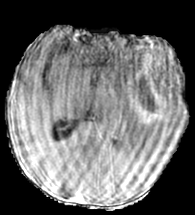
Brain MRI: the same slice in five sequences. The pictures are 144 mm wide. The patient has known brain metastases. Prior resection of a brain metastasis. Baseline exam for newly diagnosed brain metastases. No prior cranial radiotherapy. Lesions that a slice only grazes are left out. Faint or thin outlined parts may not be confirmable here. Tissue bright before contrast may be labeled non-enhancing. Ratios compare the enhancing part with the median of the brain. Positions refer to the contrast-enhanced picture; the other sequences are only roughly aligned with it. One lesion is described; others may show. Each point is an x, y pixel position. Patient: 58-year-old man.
Contrast-enhanced T1-weighted image.
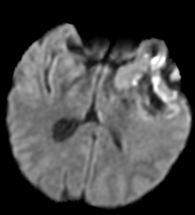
Diffusion-weighted image.
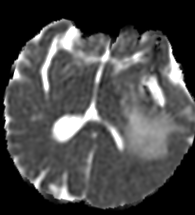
ADC map.
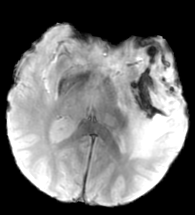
Susceptibility-weighted image.
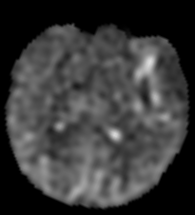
ASL perfusion image.
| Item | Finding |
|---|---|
| Lesion | enhancement along the surgical cavity in the left cerebral hemisphere, 46 × 30 mm in two parts, rim-enhancing; parts at (150, 105) and (170, 95) |
| ADC | ratio 1.6 |
| Perfusion | ratio 1.3 |